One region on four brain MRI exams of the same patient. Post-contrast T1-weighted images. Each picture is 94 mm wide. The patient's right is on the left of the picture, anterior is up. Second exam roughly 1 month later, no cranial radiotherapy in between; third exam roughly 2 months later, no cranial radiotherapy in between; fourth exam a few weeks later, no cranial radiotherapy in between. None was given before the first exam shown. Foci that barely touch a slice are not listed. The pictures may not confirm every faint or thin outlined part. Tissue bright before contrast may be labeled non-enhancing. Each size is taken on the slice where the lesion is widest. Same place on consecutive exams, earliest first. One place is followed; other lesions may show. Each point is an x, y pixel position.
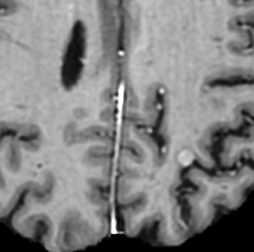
First exam: 7 × 7 mm, 0.13 mL, (185, 157).
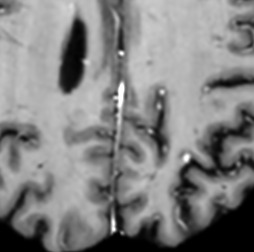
Second exam: 4 mm, 0.03 mL, (185, 157).
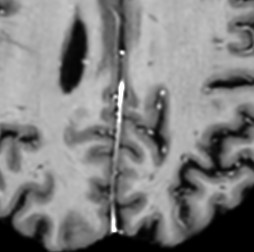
Third exam: no lesion outlined at this place.
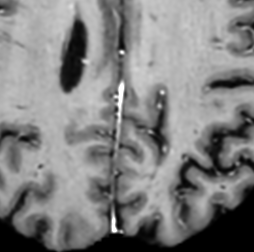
Fourth exam: no lesion outlined at this place.
- A lesion in the left parietal lobe is followed.
- On the second exam, it has shrunk from 7 to 4 mm (volume 0.13 to 0.03 mL).
- On the third exam, it is no longer outlined (previously 4 mm).
- On the fourth exam, it still has no outline.